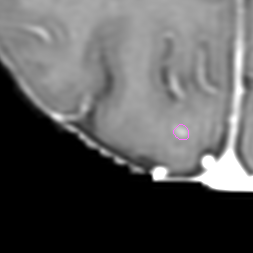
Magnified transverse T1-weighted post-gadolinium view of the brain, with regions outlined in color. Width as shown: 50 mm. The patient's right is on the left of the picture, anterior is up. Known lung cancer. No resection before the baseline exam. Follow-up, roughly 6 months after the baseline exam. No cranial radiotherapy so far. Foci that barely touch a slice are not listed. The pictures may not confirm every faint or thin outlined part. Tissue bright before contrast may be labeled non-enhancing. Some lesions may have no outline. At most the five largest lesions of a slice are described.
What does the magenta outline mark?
A faint lesion, 3 mm, lies in the right parieto-occipital region.